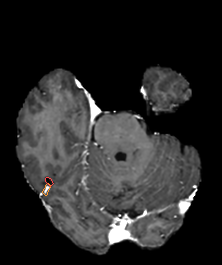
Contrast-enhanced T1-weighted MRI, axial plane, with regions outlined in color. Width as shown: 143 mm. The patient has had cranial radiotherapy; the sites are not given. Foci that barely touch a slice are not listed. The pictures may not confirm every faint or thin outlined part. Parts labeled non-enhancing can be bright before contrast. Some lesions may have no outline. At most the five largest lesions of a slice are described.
Orange: tumor; red: surgical cavity.
There is a surgical cavity in the right temporal lobe, 6 × 4 mm on this slice. There is enhancing tissue at the cavity margin in the right temporal lobe, measuring 7 × 4 mm.